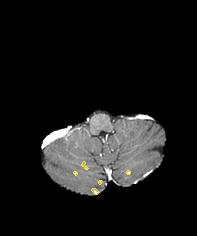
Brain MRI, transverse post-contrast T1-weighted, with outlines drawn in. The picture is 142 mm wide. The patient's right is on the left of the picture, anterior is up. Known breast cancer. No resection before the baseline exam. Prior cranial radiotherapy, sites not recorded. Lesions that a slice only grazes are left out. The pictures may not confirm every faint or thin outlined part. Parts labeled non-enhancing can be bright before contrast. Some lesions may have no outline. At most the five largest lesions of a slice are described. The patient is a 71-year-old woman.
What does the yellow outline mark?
In the right cerebellar hemisphere there is an enhancing lesion, 3 mm. A metastasis in the right cerebellar hemisphere measures 6 × 3 mm in two parts. An enhancing nodule, 6 × 3 mm, lies in the right cerebellar hemisphere. An enhancing nodule, 3 mm, lies in the right medial cerebellum. In the left cerebellar hemisphere there is an enhancing nodule, 3 mm.